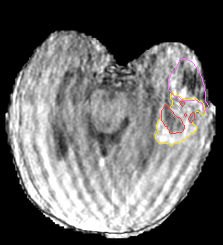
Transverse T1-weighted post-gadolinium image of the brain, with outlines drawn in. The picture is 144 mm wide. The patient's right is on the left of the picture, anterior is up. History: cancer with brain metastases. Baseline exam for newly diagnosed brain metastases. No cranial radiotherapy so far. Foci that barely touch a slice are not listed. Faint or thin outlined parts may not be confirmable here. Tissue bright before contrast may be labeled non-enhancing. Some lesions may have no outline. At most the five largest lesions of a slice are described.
Yellow: tumor; red: non-enhancing core; magenta: surgical cavity.
Postoperative cavity in the left temporal lobe, 36 × 23 mm. Enhancing tissue at the cavity margin in the left cerebral hemisphere measures 38 × 29 mm. It is partly non-enhancing.